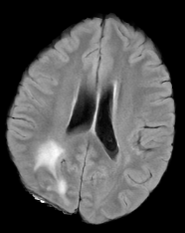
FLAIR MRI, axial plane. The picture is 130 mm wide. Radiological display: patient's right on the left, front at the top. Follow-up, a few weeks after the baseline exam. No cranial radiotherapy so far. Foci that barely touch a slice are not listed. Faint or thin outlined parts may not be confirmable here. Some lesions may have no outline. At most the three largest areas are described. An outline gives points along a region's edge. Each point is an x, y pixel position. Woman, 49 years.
{"edema 1": "50 × 26 mm; outline (48, 138) (59, 141) (67, 151) (66, 156) (60, 162) (58, 170) (64, 176) (68, 184) (66, 195) (70, 201) (69, 206) (61, 200) (55, 191) (47, 189) (55, 179) (53, 175) (44, 167) (41, 167) (37, 170) (34, 169) (37, 147)"}